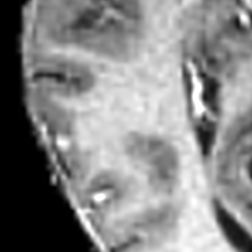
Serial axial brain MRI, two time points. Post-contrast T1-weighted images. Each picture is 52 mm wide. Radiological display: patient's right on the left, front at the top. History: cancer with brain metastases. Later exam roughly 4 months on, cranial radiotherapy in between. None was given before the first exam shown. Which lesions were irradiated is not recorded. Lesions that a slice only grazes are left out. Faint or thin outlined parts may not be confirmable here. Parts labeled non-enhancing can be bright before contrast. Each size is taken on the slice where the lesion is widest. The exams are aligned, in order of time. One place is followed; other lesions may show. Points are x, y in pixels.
First exam: 4 mm, 0.02 mL, (62, 144).
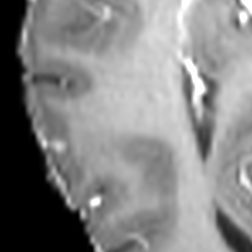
Second exam: 5 mm, 0.02 mL, (55, 145).
{"lesion": "metastasis in the right temporal lobe", "second exam": "measures 5 mm against 4 mm before (volume 0.02 to 0.02 mL)"}